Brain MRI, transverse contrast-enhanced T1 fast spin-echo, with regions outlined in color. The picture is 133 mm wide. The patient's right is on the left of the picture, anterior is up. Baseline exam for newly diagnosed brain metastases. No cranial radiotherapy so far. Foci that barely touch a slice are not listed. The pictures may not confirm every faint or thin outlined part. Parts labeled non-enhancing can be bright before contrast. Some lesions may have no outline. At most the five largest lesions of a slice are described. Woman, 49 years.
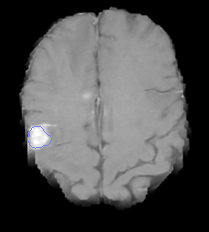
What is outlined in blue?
A metastasis, 15 × 14 mm, lies in the right frontal lobe.